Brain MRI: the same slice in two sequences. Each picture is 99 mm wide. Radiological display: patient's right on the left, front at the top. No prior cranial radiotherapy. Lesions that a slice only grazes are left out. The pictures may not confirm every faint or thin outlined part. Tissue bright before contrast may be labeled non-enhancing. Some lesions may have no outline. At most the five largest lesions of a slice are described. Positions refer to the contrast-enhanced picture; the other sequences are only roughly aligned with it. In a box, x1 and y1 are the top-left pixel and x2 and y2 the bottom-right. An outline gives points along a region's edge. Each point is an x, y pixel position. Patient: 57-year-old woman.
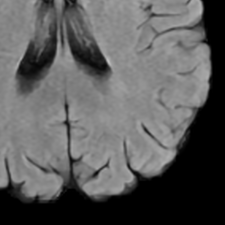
T2 FLAIR image.
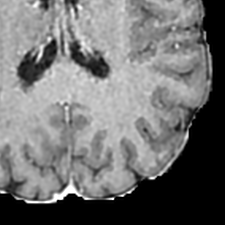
T1-weighted post-gadolinium image.
Findings: Over the right cerebral hemisphere there is a plaque-like enhancing deposit, 15 mm from end to end in two parts in the part shown. Position: parts at outline 0,190 3,190 4,193 0,194 and outline 16,197 31,198 32,203 25,203 22,200 16,200. Over the left cerebral hemisphere there is a plaque-like enhancing deposit, 84 mm from end to end in five parts. Its enhancement is faint at this level. In the picture: largest parts at outline 180,148 182,148 182,151 178,157 175,159 172,165 167,169 166,172 162,176 159,176 155,179 150,179 154,176 168,163 174,156 175,152 and outline 187,132 189,133 189,137 187,140 187,143 183,147 182,144 185,139 185,135 and outline 208,52 211,53 211,73 210,65 208,60 208,59. A plaque-like enhancing deposit, 2 mm, lies over the left frontoparietal region. Its enhancement is faint at this level. Location in the picture: box x1=199 y1=12 x2=203 y2=16.
Impression: Multiple brain metastases.